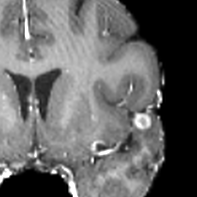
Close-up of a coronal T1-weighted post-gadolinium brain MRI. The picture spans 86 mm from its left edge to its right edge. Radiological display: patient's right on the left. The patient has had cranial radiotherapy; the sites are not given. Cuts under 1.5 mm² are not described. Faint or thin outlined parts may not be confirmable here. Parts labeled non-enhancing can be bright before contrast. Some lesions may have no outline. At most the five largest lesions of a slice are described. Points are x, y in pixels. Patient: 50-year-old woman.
Findings: There is an enhancing metastasis near the midline, measuring 2 mm. Location in the picture: (30, 96). There is a metastasis in the left frontotemporal region, measuring 10 × 9 mm. Position: (142, 121).
Impression: Multiple brain metastases.